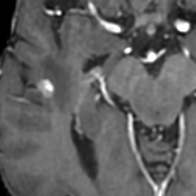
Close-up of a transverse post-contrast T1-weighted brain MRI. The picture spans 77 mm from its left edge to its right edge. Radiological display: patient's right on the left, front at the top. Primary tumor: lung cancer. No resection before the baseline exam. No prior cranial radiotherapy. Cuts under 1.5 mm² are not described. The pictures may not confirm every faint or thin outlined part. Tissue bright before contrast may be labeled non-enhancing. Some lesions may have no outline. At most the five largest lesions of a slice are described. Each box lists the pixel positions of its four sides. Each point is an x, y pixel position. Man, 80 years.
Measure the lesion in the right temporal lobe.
About 9 × 7 mm.
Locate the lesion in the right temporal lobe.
Box left=37, top=78, right=57, bottom=99.
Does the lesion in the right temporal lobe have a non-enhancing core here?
No non-enhancing core is outlined in it.